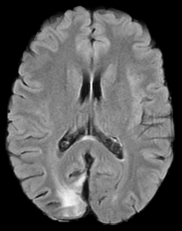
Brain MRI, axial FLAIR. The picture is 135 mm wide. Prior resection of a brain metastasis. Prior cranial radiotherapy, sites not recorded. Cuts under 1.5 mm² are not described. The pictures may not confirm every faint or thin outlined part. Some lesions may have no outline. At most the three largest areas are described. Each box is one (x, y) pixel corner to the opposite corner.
Bright signal of 35 × 30 mm borders the surgical cavity in the paramedian parieto-occipital region. Extent of the bright signal: box (54, 173) to (86, 216).